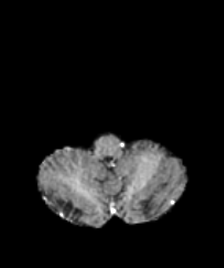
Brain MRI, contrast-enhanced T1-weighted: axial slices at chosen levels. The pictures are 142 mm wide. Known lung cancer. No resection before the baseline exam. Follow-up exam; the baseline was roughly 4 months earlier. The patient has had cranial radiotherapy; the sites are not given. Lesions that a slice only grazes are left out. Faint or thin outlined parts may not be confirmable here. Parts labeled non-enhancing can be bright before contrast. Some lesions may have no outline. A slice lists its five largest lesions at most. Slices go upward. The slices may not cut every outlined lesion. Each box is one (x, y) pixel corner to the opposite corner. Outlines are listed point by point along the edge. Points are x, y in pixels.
Slice 1: No lesion marked on this slice.
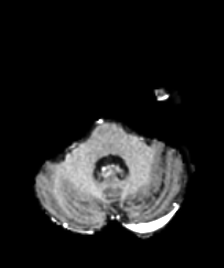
Slice 2: Metastasis in the cerebellum near the midline, 8 × 6 mm, box (102, 166) to (114, 176).
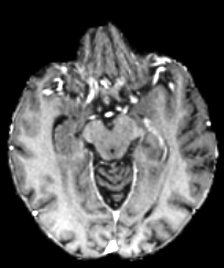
Slice 3: No metastasis is outlined at this level.
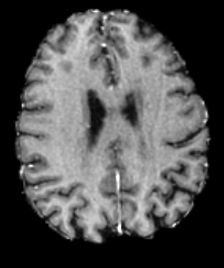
Slice 4: No metastasis recorded here.
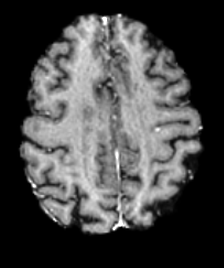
Slice 5: Metastasis in the left frontal lobe, 4 mm, box (155, 127) to (160, 132).
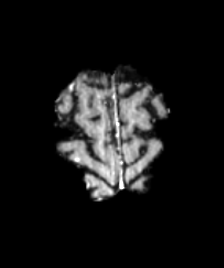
Slice 6: Enhancing lesion in the right frontoparietal region, 4 mm, box (74, 157) to (80, 162).
Number of metastases: three; total tumor volume 0.18 mL. The largest by volume, 8 × 6 mm, is in the cerebellum near the midline.